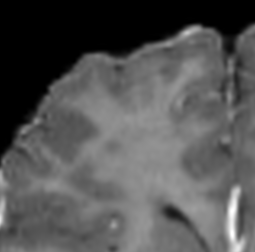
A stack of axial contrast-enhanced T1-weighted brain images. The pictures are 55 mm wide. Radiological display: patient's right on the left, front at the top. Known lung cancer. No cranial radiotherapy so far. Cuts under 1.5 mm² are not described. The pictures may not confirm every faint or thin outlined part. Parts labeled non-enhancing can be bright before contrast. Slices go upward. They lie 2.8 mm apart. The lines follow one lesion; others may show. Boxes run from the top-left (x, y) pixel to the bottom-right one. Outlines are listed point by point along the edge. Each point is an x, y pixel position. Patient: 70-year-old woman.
Slice 1: the lesion has no outline here.
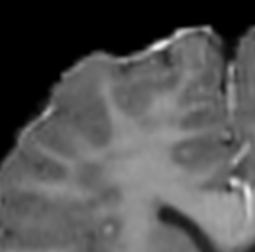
Slice 2: 2 mm, box (176, 28) to (186, 37).
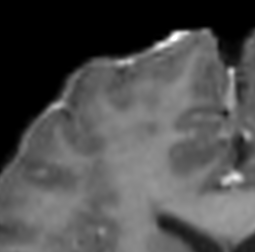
Slice 3: 9 × 2 mm, outline 184,28 188,28 188,34 177,39 172,44 162,48 156,53 151,50 150,46 152,44 156,44 166,39 174,31 179,31.
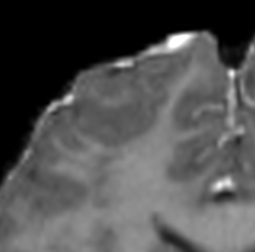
Slice 4: 11 mm long and up to 3 mm thick, box (145, 31) to (194, 54).
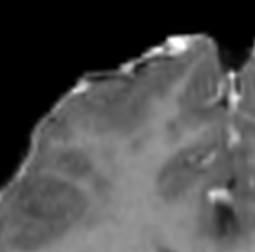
Slice 5: 13 mm long and up to 4 mm thick, outline 194,34 200,34 202,39 180,54 156,54 144,58 150,48 163,44 169,37 190,37.
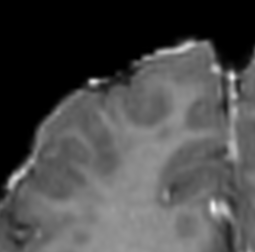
Slice 6: 8 × 2 mm, box (159, 41) to (194, 54).
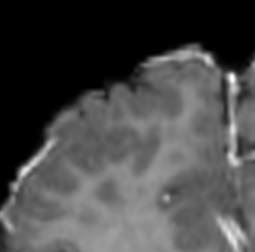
Slice 7: the lesion has no outline here.
- The images show a sheet-like enhancing lesion over the right frontal region.
- It extends over 13 mm in the axial plane and 15 mm in height; volume 0.25 mL.